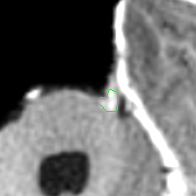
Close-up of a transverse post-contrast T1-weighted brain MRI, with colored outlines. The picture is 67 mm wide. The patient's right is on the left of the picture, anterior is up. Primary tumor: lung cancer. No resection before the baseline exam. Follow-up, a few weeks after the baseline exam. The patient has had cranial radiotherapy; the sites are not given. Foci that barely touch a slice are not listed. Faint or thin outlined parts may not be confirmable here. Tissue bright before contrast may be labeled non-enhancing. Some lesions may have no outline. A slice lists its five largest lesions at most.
Green: tumor.
Findings: An enhancing metastasis in the left posterior fossa measures 7 × 7 mm.